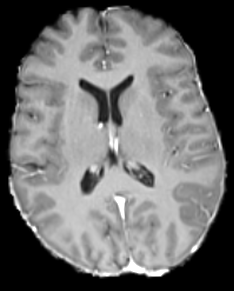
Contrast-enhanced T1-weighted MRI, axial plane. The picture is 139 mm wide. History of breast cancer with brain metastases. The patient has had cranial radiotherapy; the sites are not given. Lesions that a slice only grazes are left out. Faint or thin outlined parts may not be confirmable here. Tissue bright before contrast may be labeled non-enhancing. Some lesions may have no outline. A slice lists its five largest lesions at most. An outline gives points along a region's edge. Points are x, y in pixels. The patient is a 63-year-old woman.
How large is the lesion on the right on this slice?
About 72 mm long and up to 4 mm thick.
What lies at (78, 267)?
There is a sheet-like enhancing lesion on the right, measuring 72 mm long and up to 4 mm thick.